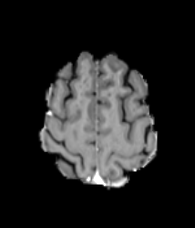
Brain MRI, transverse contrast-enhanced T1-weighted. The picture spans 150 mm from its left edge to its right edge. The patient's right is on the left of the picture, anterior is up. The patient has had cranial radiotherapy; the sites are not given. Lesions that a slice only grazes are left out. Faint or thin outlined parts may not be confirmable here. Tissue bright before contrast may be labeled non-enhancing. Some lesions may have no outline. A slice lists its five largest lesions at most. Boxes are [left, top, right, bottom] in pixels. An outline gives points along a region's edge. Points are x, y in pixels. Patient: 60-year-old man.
{"outlined lesions": 4, "lesion 1": "thin, surface-based enhancing metastasis over the right frontoparietal region, 25 mm long and up to 3 mm thick; outline 46,119 48,119 48,123 43,133 43,137 46,140 44,143 46,144 46,151 44,151 42,149 42,141 40,140 40,131 42,130", "lesion 2": "plaque-like enhancing deposit over the right frontal region, 13 mm long and up to 3 mm thick; outline 50,85 53,85 52,87 52,92 50,93 49,99 46,101 46,94 48,93 48,89", "lesion 3": "sheet-like enhancing lesion over the left cerebral hemisphere, 14 mm long and up to 5 mm thick; box [112, 177, 128, 187]", "lesion 4": "sheet-like enhancing lesion over the left frontoparietal region, 28 × 8 mm; outline 155,134 158,135 158,150 152,160 142,168 141,162 144,160 144,158 148,154 149,149 151,148 153,143 153,139 155,138"}